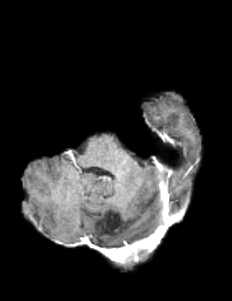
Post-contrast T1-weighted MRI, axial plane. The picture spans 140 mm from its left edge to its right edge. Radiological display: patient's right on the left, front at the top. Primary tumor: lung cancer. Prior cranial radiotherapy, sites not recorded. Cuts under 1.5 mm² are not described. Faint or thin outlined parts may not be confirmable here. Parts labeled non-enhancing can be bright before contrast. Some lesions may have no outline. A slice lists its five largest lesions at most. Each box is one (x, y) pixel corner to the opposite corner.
There is a surgical cavity in the left cerebellar hemisphere, 22 × 14 mm on this slice. Position: box (97, 213) to (133, 235). Enhancing tissue at the cavity margin, 2 mm, lies in the left cerebellar hemisphere. Its enhancement is faint at this level. In the picture: box (116, 229) to (119, 231).